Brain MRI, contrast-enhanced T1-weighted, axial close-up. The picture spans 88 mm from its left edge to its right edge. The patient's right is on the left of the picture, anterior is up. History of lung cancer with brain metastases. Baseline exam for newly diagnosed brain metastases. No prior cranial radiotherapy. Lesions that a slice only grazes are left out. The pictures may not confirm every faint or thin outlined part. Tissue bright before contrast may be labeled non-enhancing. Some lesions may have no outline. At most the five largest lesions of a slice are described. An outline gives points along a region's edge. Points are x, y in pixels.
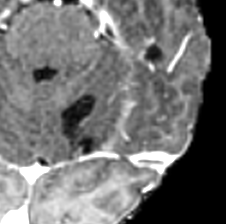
Postoperative cavity in the left cerebellar hemisphere, 25 × 17 mm. Position: outline 86,91 95,97 95,106 92,108 90,118 79,128 84,135 89,133 95,139 95,149 89,155 83,155 77,149 77,144 69,142 65,137 64,126 55,116 61,108 66,107 69,102 76,100 78,96 83,95.